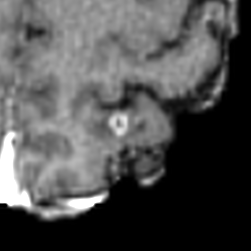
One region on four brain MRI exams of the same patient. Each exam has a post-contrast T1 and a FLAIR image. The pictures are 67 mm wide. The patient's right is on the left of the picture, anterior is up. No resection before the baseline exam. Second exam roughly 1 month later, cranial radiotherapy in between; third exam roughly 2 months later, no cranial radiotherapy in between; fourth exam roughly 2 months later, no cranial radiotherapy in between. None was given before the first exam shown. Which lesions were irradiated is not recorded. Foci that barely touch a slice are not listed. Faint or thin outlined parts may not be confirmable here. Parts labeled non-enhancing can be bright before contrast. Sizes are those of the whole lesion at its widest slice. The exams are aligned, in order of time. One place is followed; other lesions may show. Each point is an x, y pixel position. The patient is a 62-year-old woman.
First exam: 7 × 6 mm, 0.12 mL, (118, 120).
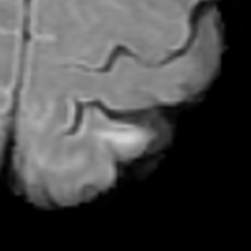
First exam, FLAIR: edema 12 × 6 mm at this level, 1.0 mL in all.
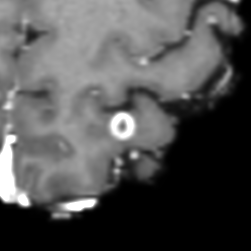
Second exam: 8 × 8 mm, 0.23 mL, (121, 125).
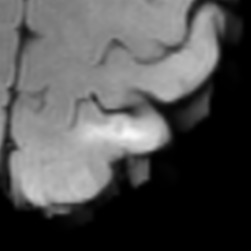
Second exam, FLAIR: edema 21 × 10 mm at this level, 1.2 mL in all.
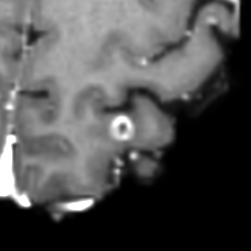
Third exam: 8 × 8 mm, 0.20 mL, (122, 126).
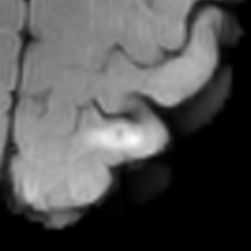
Third exam, FLAIR: edema 16 × 8 mm at this level, 1.0 mL in all.
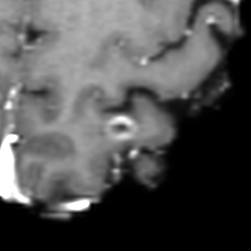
Fourth exam: 9 × 9 mm, 0.30 mL, (122, 126).
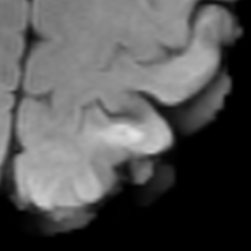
Fourth exam, FLAIR: edema 13 × 6 mm at this level, 0.46 mL in all.
Target: a metastasis in the left parietal lobe. On the second exam, it measures 8 mm against 7 mm before (volume 0.12 to 0.23 mL). On the third exam, it shows no clear change in size (8 mm, previously 8 mm). On the fourth exam, it measures 9 mm, previously 8 mm (volume 0.20 to 0.30 mL). Over the same time the edema decreased from 1.0 to 0.46 mL.